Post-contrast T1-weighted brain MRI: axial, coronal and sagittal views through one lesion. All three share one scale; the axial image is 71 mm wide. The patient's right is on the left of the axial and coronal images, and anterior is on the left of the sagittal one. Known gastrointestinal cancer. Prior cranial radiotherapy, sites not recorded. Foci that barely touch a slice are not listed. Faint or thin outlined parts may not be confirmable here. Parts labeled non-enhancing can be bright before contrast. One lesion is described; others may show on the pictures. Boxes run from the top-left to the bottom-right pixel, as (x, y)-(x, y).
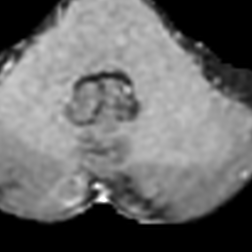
Axial: 12 × 10 mm, faint, box (49, 177)-(88, 207).
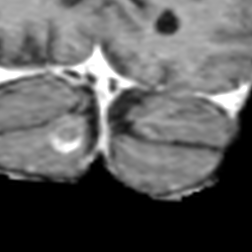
Coronal: 12 × 9 mm, box (49, 120)-(86, 155).
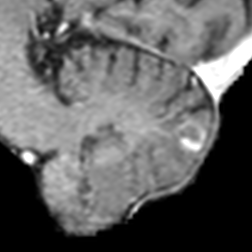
Sagittal: 10 × 9 mm, box (177, 120)-(207, 153).
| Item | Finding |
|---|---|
| Lesion | metastasis in the right cerebellar hemisphere |
| Size | 12 × 10 mm axial, 10 mm high, 0.46 mL |
| Non-enhancing core | 18% |